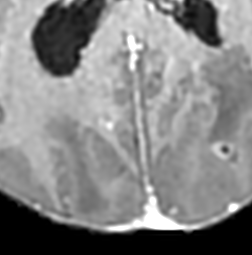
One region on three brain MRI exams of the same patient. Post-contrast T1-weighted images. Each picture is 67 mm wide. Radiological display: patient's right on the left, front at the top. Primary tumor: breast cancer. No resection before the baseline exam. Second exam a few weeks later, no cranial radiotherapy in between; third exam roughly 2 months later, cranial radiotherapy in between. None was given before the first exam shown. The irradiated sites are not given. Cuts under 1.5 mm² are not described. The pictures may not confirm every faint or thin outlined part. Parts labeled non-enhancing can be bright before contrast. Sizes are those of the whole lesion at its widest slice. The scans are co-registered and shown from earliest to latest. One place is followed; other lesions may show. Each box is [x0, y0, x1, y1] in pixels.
First exam: 2 mm, 0.006 mL, box [106, 122, 114, 130].
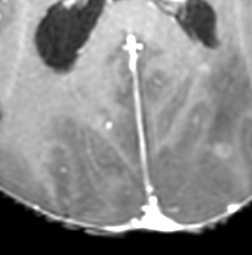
Second exam: 2 mm, 0.008 mL, box [107, 120, 112, 127].
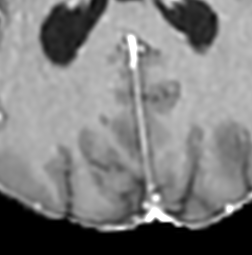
Third exam: no lesion outlined at this place.
- The images follow a metastasis in the paramedian parieto-occipital region.
- On the second exam, it measures 2 mm against 2 mm before (volume 0.006 to 0.008 mL).
- On the third exam, it has no outline now; it measured 2 mm.